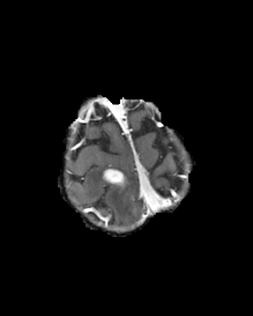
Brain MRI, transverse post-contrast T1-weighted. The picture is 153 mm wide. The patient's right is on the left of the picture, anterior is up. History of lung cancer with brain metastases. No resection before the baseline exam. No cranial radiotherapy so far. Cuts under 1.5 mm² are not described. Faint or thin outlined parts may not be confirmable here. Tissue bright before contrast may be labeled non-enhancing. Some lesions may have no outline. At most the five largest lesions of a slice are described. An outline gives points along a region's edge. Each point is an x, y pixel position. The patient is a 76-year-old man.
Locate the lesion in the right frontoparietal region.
Outline (104, 169) (119, 169) (127, 177) (129, 184) (124, 187) (109, 184) (102, 179) (102, 171).
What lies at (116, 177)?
An enhancing lesion, 18 × 11 mm, lies in the right frontoparietal region.